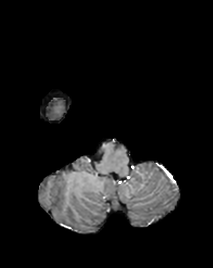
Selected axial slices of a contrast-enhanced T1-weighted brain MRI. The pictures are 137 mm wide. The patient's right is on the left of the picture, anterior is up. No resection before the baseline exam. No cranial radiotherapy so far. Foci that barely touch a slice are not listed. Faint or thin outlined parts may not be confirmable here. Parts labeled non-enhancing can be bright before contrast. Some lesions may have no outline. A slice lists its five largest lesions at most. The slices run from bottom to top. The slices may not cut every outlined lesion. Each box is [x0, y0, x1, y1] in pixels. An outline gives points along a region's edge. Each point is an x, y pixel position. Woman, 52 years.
Slice 1: No lesion marked on this slice.
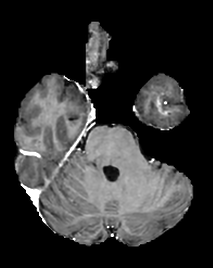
Slice 2: No metastasis recorded here.
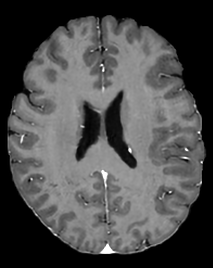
Slice 3: No lesion marked on this slice.
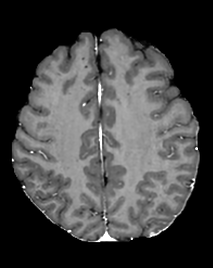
Slice 4: Metastasis in the left parieto-occipital region, 4 mm, box [150, 231, 155, 236].
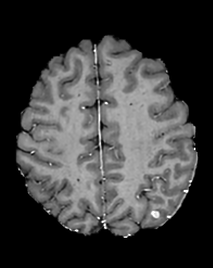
Slice 5: Enhancing metastasis in the left parieto-occipital region, 7 × 6 mm, box [151, 211, 161, 218].
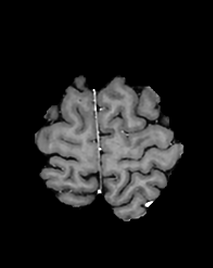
Slice 6: Lesion in the left frontal lobe, 3 mm, box [121, 130, 124, 134].
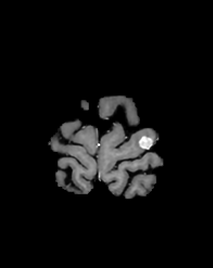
Slice 7: Enhancing lesion in the left frontoparietal region, 10 × 10 mm, box [138, 136, 153, 150].
Findings: The exam shows four outlined metastases, 0.48 mL in all. The largest by volume, 10 × 10 mm, is in the left frontoparietal region.
Impression: Multiple brain metastases.